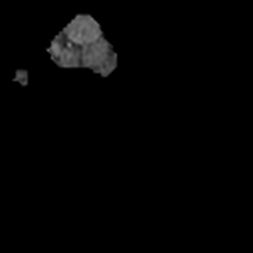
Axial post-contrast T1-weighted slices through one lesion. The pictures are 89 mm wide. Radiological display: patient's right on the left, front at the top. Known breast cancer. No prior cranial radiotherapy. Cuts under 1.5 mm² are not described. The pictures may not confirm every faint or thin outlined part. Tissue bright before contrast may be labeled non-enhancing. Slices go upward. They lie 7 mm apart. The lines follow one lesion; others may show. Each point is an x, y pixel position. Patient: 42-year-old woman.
Slice 1: the lesion has no outline here.
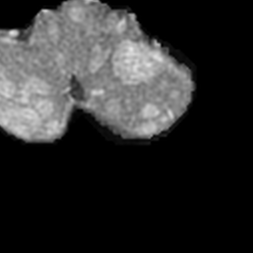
Slice 2: 35 × 28 mm in seven parts, largest parts at (94, 64) and (135, 63) and (149, 110).
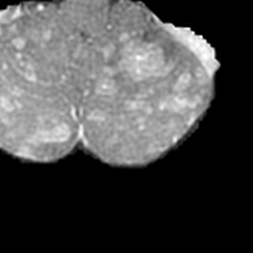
Slice 3: 39 × 30 mm in ten parts, largest parts at (142, 62) and (131, 105) and (178, 102).
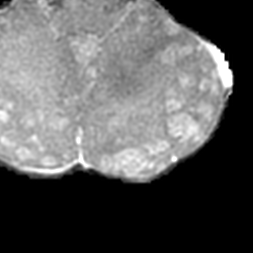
Slice 4: 58 × 54 mm in 11 parts, largest parts at (85, 50) and (132, 161) and (181, 124).
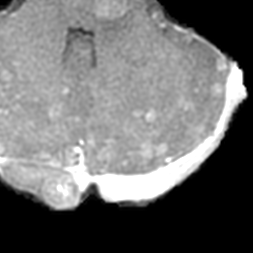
Slice 5: 55 × 46 mm in ten parts, faint, largest parts at (106, 152) and (148, 150) and (152, 114).
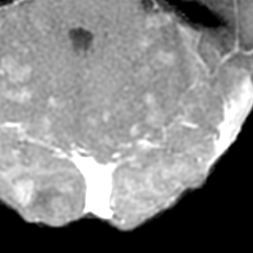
Slice 6: 42 × 24 mm in five parts, faint, largest parts at (104, 140) and (134, 131) and (154, 117).
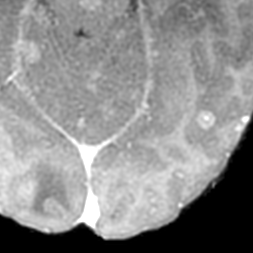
Slice 7: 25 × 14 mm in three parts, faint, parts at (81, 125) and (90, 84) and (109, 112).
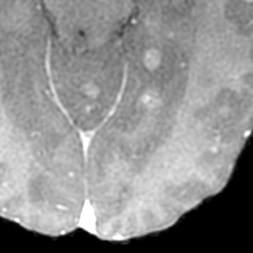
Slice 8: 19 × 10 mm in two parts, faint, parts at (90, 89) and (81, 64).
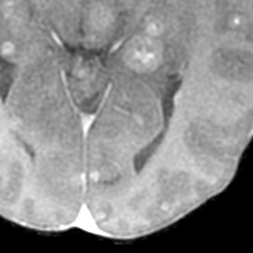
Slice 9: 8 × 6 mm, faint, (82, 74).
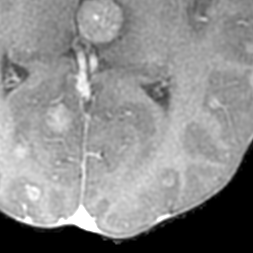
Slice 10: the lesion has no outline here.
Findings: There is a metastasis in the left cerebellar hemisphere. Overall size: 58 × 54 mm axially, 56 mm craniocaudally; volume 12 mL.